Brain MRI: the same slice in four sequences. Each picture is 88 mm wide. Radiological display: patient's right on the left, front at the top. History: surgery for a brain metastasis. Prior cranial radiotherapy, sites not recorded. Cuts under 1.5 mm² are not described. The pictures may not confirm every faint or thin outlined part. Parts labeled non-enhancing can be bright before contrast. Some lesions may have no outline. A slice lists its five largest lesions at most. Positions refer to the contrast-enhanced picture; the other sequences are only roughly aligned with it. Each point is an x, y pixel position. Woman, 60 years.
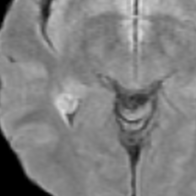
FLAIR image.
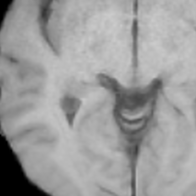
Pre-contrast T1-weighted image.
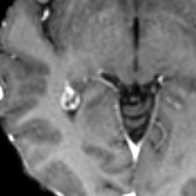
Post-contrast T1-weighted image.
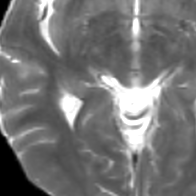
T2-weighted image.
Findings: A metastasis in the right cerebral hemisphere measures 11 × 9 mm. Bright T2/FLAIR signal (edema or treatment change) of 14 × 4 mm is outlined beside it. In the picture: (70, 100).
Impression: Enhancing metastasis in the right cerebral hemisphere.